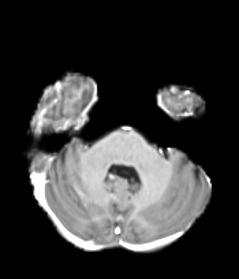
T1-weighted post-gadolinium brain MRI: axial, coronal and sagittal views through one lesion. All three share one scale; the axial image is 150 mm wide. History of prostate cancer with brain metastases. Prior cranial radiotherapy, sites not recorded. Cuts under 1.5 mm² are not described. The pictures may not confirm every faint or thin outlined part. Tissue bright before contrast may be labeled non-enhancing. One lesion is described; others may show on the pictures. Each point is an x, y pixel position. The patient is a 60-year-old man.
Axial: 45 mm from end to end in two parts, parts at (43, 118) and (32, 152).
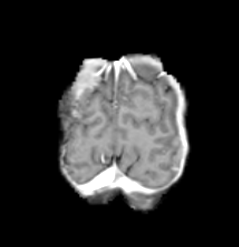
Coronal: 47 × 20 mm, (86, 78).
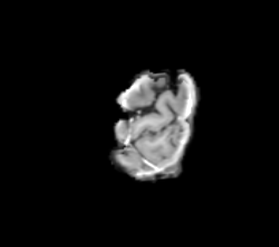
Sagittal: 75 mm from end to end in three parts, parts at (118, 133) and (140, 175) and (187, 120).
The images show a plaque-like enhancing deposit over the right cerebral hemisphere. It extends over 45 mm in the axial plane and 99 mm in height; volume 16 mL.